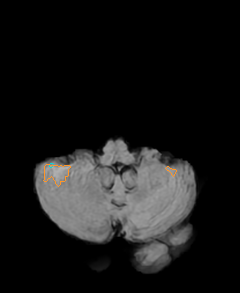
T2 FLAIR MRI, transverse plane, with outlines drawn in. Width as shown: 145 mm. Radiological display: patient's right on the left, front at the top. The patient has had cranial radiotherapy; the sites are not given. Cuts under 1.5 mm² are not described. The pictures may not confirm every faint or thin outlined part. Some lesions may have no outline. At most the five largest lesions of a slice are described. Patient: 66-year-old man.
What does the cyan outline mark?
A lesion in the right cerebellar hemisphere measures 2 mm.
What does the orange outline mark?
FLAIR-bright signal (edema or treatment change), covering 1.3 cm² of this slice.